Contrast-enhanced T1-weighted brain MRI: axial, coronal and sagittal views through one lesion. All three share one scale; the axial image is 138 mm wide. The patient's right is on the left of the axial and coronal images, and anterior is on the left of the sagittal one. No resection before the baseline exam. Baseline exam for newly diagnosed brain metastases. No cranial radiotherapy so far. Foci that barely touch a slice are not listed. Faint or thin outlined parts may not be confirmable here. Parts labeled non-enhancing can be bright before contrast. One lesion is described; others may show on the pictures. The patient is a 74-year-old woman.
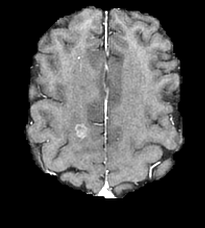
Axial: 11 × 9 mm.
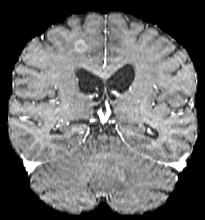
Coronal: 11 × 9 mm.
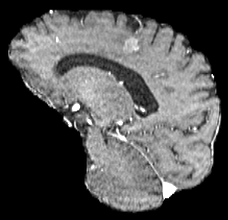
Sagittal: 14 × 12 mm.
Findings: The images show an enhancing lesion in the right frontal lobe. It measures 11 × 9 mm in the axial plane and 13 mm in total height, with a volume of 0.48 mL.